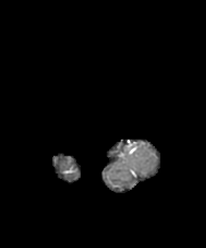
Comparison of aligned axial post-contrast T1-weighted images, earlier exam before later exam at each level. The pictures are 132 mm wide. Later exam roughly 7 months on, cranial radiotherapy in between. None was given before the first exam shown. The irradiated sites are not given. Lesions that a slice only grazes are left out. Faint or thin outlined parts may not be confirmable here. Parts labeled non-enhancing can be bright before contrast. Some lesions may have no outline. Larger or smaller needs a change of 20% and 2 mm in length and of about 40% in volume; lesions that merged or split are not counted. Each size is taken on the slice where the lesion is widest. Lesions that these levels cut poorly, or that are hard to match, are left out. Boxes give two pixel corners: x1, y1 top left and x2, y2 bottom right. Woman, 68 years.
Level 1, earlier: lesion in the left cerebellar hemisphere, 7 mm, box x1=129 y1=147 x2=137 y2=154.
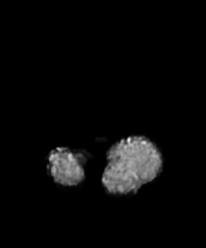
Level 1, later: the lesion in the left cerebellar hemisphere is no longer outlined (previously 7 mm).
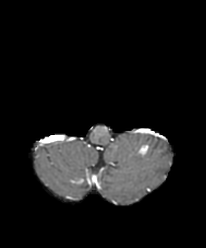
Level 2, earlier: lesion in the left cerebellar hemisphere, 10 mm; lesion in the right cerebellar hemisphere, 10 mm.
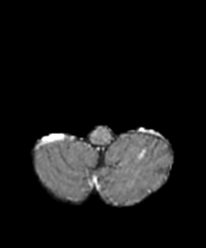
Level 2, later: the lesion in the left cerebellar hemisphere has a volume of 0.21 mL, previously 0.21 mL; the lesion in the right cerebellar hemisphere has no outline now; it measured 10 mm.
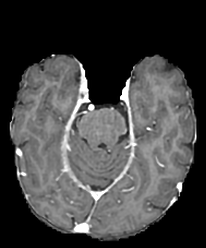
Level 3, earlier: lesion near the tentorium on the right, 5 mm, box x1=66 y1=144 x2=72 y2=152.
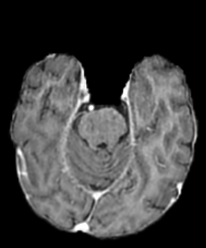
Level 3, later: the lesion near the tentorium on the right is no longer outlined (previously 5 mm).
Among the lesions described: three no longer outlined.